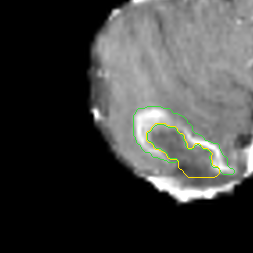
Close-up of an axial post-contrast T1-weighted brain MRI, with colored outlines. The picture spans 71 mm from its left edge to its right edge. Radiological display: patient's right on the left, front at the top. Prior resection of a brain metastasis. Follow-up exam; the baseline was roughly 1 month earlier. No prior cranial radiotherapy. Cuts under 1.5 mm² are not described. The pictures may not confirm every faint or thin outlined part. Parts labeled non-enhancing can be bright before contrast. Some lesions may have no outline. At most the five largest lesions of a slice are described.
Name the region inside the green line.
In the right cerebellar hemisphere there is enhancing tissue at the cavity margin, 32 mm long and up to 6 mm thick.
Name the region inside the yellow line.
There is a surgical cavity in the right cerebellar hemisphere, 23 × 10 mm on this slice.